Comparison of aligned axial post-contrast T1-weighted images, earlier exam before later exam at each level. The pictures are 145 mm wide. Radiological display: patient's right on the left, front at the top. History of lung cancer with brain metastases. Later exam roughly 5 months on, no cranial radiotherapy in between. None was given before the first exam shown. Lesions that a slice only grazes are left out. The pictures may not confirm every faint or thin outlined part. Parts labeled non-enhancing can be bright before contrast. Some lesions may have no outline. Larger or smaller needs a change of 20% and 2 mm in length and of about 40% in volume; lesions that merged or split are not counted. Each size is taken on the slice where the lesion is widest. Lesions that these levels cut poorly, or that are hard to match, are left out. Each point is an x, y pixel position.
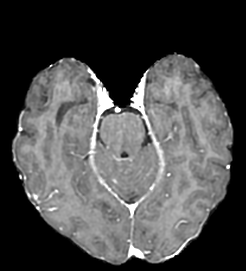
Level 1, earlier: lesion in the right temporal lobe, 13 mm, parts at (38, 201) and (52, 193); lesion in the right medial cerebellum, 5 mm, (113, 180); lesion in the left temporal lobe, 4 mm, (170, 134).
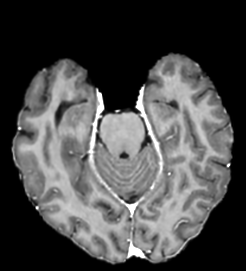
Level 1, later: the lesion in the right temporal lobe is not outlined any more (13 mm before); the lesion in the right medial cerebellum has no outline now; it measured 5 mm; the lesion in the left temporal lobe is not outlined any more (4 mm before).
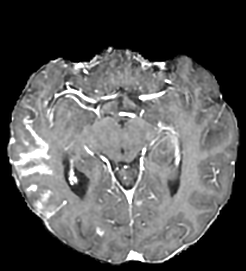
Level 2, earlier: lesion in the right temporoparietal region, 75 mm, largest parts at (37, 153) and (42, 169) and (40, 201); lesion in the right occipital lobe, 7 mm, (99, 231); lesion in the paramedian parieto-occipital region, 5 mm, (138, 202).
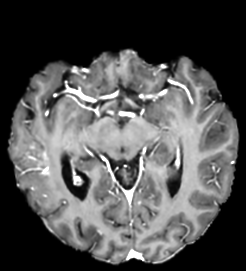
Level 2, later: the lesion in the right temporoparietal region decreased from 75 to 25 mm (volume 3.5 to 0.45 mL), largest parts at (43, 142) and (46, 158) and (47, 173); the lesion in the right occipital lobe has shrunk from 7 to 5 mm, (98, 230); the lesion in the paramedian parieto-occipital region measures 3 mm against 5 mm before (volume 0.05 to 0.01 mL), (139, 202).
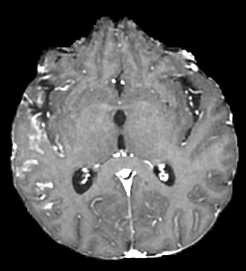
Level 3, earlier: lesion in the right cerebral hemisphere, 52 mm, largest parts at (18, 171) and (37, 135) and (59, 145).
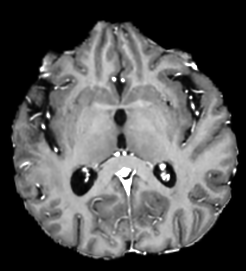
Level 3, later: the lesion in the right cerebral hemisphere is no longer outlined (previously 52 mm).
Among the lesions described: two smaller and four no longer outlined.